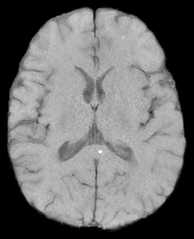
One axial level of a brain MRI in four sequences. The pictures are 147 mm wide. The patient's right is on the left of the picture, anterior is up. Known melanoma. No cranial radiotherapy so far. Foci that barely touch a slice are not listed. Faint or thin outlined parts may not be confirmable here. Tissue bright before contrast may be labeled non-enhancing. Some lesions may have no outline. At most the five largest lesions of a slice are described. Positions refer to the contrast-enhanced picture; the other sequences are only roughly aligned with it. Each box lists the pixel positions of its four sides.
Pre-contrast T1-weighted image.
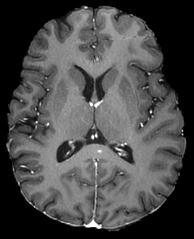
Post-contrast T1-weighted image.
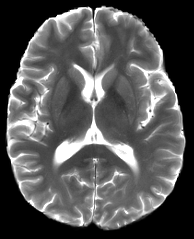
T2-weighted image.
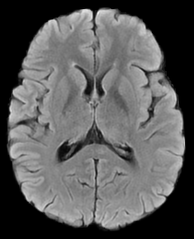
FLAIR image.
There is an enhancing metastasis near the midline, measuring 5 mm. Location in the picture: box left=97, top=149, right=103, bottom=154. A lesion, 2 mm, lies in the left frontal lobe. It barely stands out from the surrounding brain here. Location in the picture: box left=122, top=36, right=124, bottom=39.